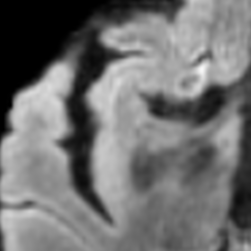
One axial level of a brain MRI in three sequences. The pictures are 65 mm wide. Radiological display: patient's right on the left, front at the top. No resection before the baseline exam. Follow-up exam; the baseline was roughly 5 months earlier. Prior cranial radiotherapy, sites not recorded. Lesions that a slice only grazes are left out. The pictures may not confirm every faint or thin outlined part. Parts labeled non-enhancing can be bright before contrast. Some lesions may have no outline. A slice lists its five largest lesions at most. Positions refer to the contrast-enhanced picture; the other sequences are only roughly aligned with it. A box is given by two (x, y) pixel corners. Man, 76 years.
T2 FLAIR image.
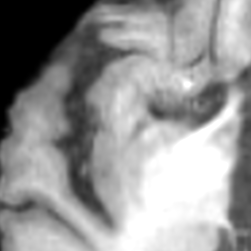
Pre-contrast T1-weighted image.
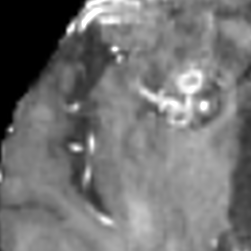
T1-weighted post-gadolinium image.
{"lesion 1": "enhancing metastasis in the right cerebral hemisphere, 9 × 7 mm, non-enhancing center; box (174, 69)-(207, 94)"}